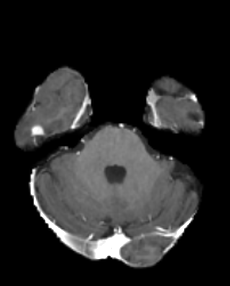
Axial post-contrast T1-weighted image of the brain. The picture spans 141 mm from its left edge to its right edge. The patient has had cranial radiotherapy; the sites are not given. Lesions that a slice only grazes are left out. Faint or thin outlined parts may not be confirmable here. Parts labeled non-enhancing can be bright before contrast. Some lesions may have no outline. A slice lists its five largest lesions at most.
An enhancing lesion, 8 × 7 mm, lies in the right temporal lobe.